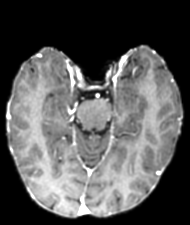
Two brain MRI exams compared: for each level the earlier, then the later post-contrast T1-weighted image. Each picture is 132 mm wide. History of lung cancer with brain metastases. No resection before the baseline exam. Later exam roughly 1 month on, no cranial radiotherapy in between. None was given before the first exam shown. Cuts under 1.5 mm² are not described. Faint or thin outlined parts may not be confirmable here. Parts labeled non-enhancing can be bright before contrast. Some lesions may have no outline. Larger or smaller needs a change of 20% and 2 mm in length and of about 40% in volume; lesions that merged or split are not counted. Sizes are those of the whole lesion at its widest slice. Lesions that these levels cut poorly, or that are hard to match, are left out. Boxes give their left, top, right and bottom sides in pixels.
Level 1, earlier: lesion near the midline, 13 mm.
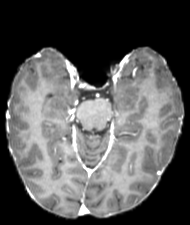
Level 1, later: the lesion near the midline measures 11 mm, previously 13 mm (volume 0.17 to 0.19 mL).
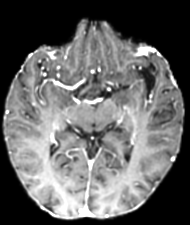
Level 2, earlier: lesion in the right temporal lobe, 3 mm, box left=32, top=102, right=35, bottom=106.
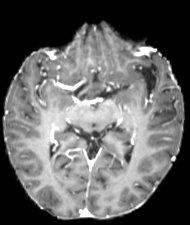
Level 2, later: the lesion in the right temporal lobe measures 2 mm, previously 3 mm (volume 0.01 to 0.004 mL), box left=31, top=103, right=34, bottom=106.
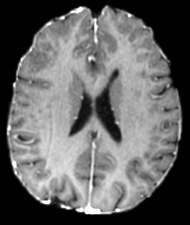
Level 3, earlier: lesion over the right frontal region, 16 mm.
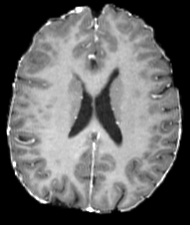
Level 3, later: the lesion over the right frontal region measures 14 mm, previously 16 mm (volume 0.29 to 0.25 mL).
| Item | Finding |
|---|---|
| Outlined metastases | 3 earlier, 3 later |
| Their volume | 0.48 to 0.44 mL |